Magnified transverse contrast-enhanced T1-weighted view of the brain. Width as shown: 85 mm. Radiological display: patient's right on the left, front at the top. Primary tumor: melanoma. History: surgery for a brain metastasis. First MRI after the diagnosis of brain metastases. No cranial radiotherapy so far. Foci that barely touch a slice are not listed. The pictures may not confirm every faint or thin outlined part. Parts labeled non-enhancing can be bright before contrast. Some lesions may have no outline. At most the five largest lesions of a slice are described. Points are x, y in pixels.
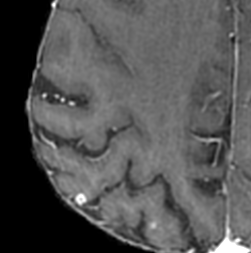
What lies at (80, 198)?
An enhancing metastasis, 5 × 4 mm, lies in the right parietal lobe.